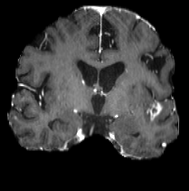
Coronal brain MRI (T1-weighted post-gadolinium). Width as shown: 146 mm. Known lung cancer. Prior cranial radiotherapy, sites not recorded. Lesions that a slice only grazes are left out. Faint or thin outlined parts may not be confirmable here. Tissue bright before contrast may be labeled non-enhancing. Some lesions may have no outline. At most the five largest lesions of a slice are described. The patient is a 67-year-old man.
- Enhancement along the surgical cavity in the left temporo-insular region measures 17 × 10 mm. It has a non-enhancing center.